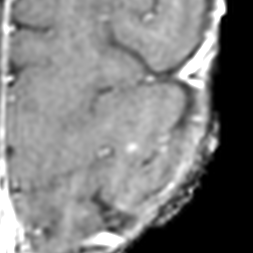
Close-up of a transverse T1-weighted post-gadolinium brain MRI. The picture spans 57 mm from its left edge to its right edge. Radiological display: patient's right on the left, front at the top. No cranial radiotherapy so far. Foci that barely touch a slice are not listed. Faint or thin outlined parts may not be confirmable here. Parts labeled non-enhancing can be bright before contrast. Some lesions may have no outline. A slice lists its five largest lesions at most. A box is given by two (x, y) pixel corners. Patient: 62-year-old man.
An enhancing lesion, 3 mm, lies in the left frontoparietal region. Location in the picture: box (124, 143)-(137, 154).